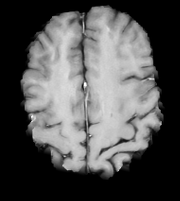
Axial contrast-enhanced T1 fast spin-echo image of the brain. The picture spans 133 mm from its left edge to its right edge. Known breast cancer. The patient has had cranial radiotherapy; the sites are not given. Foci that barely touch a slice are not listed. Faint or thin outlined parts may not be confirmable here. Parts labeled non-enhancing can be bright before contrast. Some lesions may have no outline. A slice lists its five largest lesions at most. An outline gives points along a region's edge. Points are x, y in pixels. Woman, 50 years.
Findings: A poorly enhancing lesion, 8 × 8 mm, lies at the surface of the right frontal lobe. Position: outline (31, 114) (35, 115) (38, 122) (29, 125) (30, 123) (28, 118).
Impression: Faint lesion at the surface of the right frontal lobe.